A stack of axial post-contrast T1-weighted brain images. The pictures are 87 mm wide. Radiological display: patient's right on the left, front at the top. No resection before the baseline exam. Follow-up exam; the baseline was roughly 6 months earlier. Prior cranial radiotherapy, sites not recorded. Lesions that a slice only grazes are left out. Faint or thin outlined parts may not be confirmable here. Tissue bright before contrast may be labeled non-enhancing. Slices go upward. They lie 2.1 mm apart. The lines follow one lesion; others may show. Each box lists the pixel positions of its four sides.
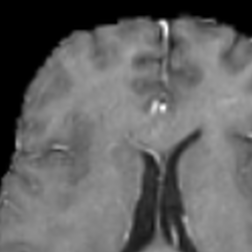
Slice 1: the lesion has no outline here.
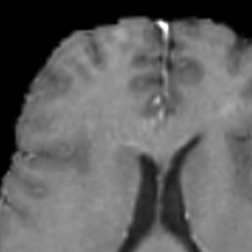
Slice 2: 7 × 5 mm, faint, box left=111, top=28, right=129, bottom=42.
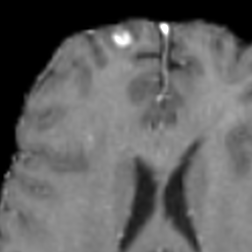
Slice 3: 9 × 7 mm, box left=111, top=28, right=135, bottom=48.
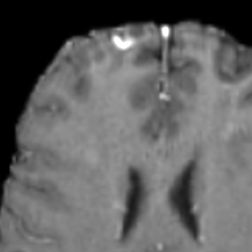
Slice 4: 10 × 9 mm, box left=111, top=24, right=137, bottom=50.
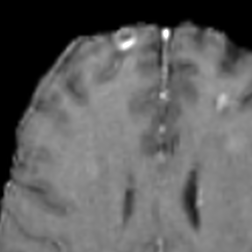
Slice 5: 10 × 8 mm, with a non-enhancing core, box left=115, top=28, right=137, bottom=50.
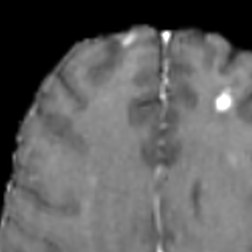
Slice 6: 8 × 7 mm, box left=117, top=30, right=139, bottom=48.
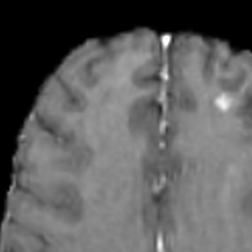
Slice 7: 4 mm, faint, box left=124, top=36, right=131, bottom=44.
- The images show an enhancing metastasis in the right frontal lobe.
- Overall size: 10 × 9 mm axially, 11 mm craniocaudally; volume 0.40 mL.
- About 7% of the lesion does not enhance.